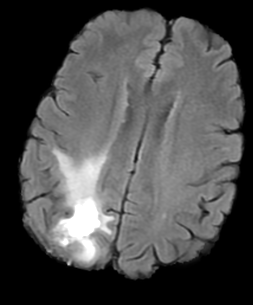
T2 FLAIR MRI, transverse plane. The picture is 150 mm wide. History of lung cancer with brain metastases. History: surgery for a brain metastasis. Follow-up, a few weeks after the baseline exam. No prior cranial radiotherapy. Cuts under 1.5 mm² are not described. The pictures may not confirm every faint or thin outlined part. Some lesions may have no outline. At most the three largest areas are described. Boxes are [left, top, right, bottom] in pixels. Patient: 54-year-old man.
- The surgical cavity in the right parietal lobe is bordered by 72 × 43 mm of bright signal, edema or treatment change. Extent of the bright signal: box [52, 148, 114, 265].